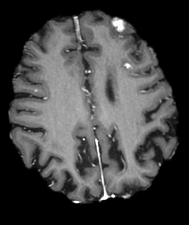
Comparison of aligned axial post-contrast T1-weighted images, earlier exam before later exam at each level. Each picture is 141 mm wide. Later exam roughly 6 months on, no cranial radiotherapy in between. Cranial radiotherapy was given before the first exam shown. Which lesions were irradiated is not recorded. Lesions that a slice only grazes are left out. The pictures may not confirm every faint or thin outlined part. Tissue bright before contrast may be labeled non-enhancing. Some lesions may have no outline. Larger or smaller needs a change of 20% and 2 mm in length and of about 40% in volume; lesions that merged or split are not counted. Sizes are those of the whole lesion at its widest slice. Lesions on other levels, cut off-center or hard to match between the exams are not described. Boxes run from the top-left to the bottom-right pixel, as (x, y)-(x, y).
Level 1, earlier: lesion in the left frontal lobe, 12 mm, box (111, 20)-(125, 33); lesion in the left frontal lobe, 9 mm, box (123, 63)-(132, 70); lesion in the right frontal lobe, 3 mm, box (35, 88)-(39, 92).
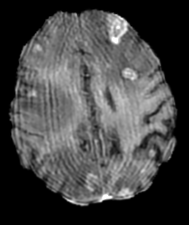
Level 1, later: the lesion in the left frontal lobe is larger: 23 mm, previously 12 mm, box (107, 15)-(128, 44); the lesion in the left frontal lobe is larger: 13 mm, previously 9 mm, box (122, 67)-(137, 81); the lesion in the right frontal lobe has grown from 3 to 8 mm, box (27, 90)-(37, 98).
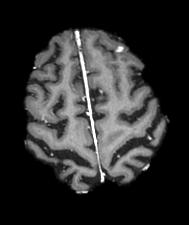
Level 2, earlier: lesion in the right frontal lobe, 7 mm; lesion in the left frontal lobe, 8 mm.
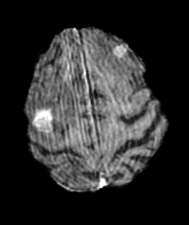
Level 2, later: the lesion in the right frontal lobe is larger: 21 mm, previously 7 mm (volume 0.11 to 2.7 mL); the lesion in the left frontal lobe is larger: 13 mm, previously 8 mm (volume 0.11 to 0.60 mL).
- Among the lesions described: five larger.